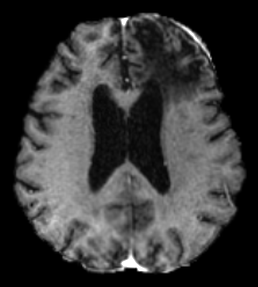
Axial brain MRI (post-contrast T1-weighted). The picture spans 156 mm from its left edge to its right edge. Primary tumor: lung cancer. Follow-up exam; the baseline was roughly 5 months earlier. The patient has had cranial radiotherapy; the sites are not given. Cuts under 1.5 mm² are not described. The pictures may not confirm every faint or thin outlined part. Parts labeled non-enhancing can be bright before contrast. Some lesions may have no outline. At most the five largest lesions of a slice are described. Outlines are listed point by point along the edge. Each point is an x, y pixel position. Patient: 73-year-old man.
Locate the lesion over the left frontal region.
Outline (177, 22) (189, 28) (191, 31) (195, 33) (196, 36) (201, 37) (202, 42) (205, 44) (206, 48) (209, 50) (209, 53) (212, 56) (212, 61) (210, 61) (209, 57) (205, 52) (202, 50) (200, 45) (191, 36) (187, 35) (182, 29) (180, 29) (177, 26).
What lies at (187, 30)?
A plaque-like enhancing deposit, 31 mm long and up to 3 mm thick, lies over the left frontal region.
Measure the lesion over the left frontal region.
About 31 mm long and up to 3 mm thick.